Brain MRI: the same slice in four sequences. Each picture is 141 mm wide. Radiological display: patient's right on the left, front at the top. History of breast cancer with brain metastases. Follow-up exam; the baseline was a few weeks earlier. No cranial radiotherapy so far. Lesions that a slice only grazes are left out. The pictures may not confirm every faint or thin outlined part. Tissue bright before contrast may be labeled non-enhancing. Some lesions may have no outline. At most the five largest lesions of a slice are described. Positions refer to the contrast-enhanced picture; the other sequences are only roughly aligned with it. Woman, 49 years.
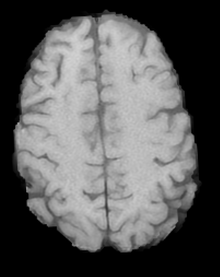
Unenhanced T1-weighted image.
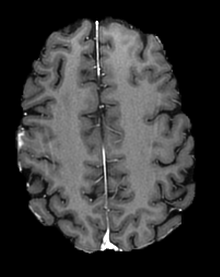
T1-weighted post-gadolinium image.
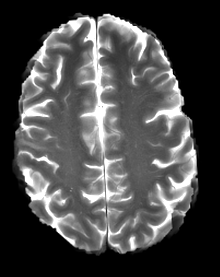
T2-weighted image.
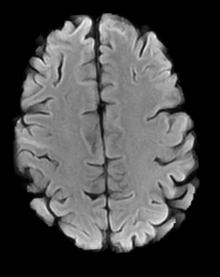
T2 FLAIR image.
Enhancing tissue at the cavity margin over the right frontoparietal region measures 10 × 5 mm.